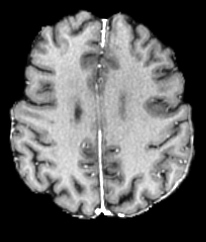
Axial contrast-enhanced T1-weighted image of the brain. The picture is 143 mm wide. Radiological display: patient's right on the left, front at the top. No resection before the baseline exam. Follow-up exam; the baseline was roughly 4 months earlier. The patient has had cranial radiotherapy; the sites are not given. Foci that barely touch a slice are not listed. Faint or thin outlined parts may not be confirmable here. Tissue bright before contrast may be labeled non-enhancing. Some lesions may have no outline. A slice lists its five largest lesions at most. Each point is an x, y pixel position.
There is a lesion in the left frontoparietal region, measuring 3 mm. It barely stands out from the surrounding brain here. Location in the picture: (167, 135).